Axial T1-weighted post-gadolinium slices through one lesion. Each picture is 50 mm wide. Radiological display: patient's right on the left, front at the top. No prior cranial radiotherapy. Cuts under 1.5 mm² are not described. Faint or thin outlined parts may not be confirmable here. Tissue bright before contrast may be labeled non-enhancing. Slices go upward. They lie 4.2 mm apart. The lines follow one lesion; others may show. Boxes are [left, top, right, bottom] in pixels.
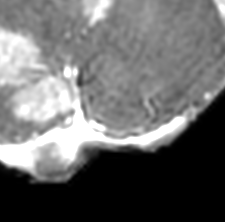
Slice 1: the lesion has no outline here.
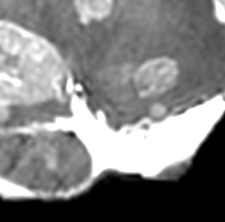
Slice 2: 17 × 9 mm, box [106, 55, 180, 98].
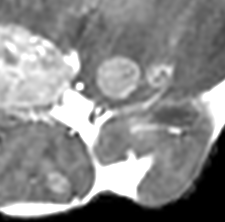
Slice 3: 21 × 18 mm, box [95, 55, 174, 140].
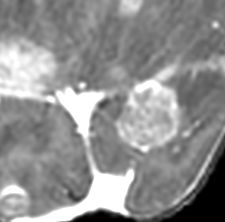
Slice 4: 23 × 17 mm, box [108, 64, 189, 155].
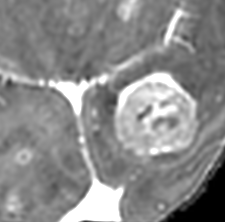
Slice 5: 20 × 20 mm, with a non-enhancing core, box [111, 70, 199, 158].
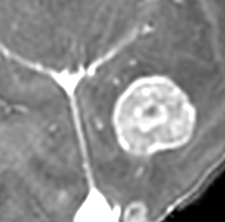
Slice 6: 20 × 19 mm, box [111, 74, 199, 157].
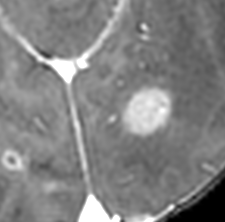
Slice 7: 13 × 11 mm, box [124, 86, 174, 137].
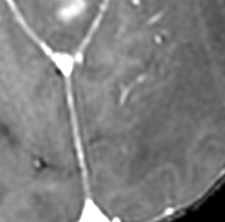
Slice 8: the lesion has no outline here.
There is an enhancing mass near the tentorium on the left. It measures 23 × 17 mm in the axial plane and 27 mm in total height, with a volume of 4.8 mL. About 5% of the lesion does not enhance.